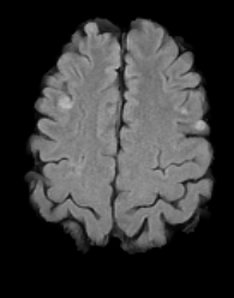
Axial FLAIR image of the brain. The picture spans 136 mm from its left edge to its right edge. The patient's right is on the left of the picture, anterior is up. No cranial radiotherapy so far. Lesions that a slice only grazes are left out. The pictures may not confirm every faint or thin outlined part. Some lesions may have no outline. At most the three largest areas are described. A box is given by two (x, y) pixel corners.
Edema of 9 × 8 mm is seen at this level, with no outlined lesion in it. Extent of the bright signal: box (59, 96)-(72, 111). An area of bright signal 4 mm across, in keeping with edema, touches no outlined lesion on this slice. Extent of the bright signal: box (180, 108)-(187, 114).